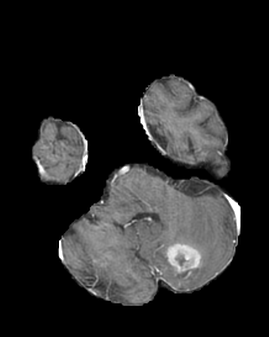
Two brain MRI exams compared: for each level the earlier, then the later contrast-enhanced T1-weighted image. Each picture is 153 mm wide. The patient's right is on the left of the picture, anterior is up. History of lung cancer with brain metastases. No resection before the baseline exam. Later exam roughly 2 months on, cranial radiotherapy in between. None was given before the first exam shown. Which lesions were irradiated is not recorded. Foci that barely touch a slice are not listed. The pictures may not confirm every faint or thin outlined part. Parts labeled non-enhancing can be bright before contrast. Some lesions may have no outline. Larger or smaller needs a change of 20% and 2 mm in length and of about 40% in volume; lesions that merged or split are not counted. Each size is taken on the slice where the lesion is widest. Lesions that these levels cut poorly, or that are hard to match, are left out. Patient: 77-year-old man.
Level 1, earlier: lesion in the left cerebellar hemisphere, 26 mm.
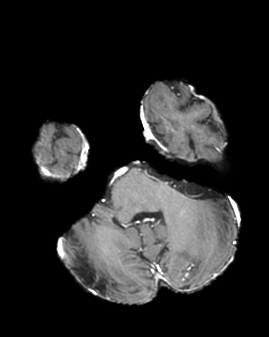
Level 1, later: the lesion in the left cerebellar hemisphere has shrunk from 26 to 11 mm (volume 5.1 to 0.14 mL).
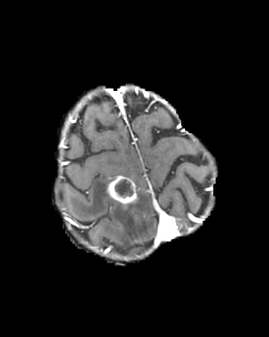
Level 2, earlier: lesion in the right frontoparietal region, 20 mm.
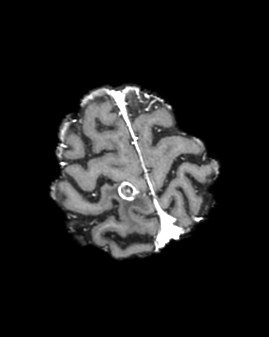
Level 2, later: the lesion in the right frontoparietal region has shrunk from 20 to 12 mm (volume 2.5 to 0.83 mL).
Findings: Among the lesions described: two smaller.
Impression: Smaller lesions.